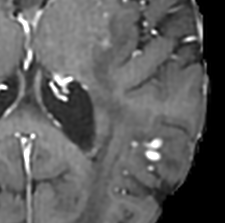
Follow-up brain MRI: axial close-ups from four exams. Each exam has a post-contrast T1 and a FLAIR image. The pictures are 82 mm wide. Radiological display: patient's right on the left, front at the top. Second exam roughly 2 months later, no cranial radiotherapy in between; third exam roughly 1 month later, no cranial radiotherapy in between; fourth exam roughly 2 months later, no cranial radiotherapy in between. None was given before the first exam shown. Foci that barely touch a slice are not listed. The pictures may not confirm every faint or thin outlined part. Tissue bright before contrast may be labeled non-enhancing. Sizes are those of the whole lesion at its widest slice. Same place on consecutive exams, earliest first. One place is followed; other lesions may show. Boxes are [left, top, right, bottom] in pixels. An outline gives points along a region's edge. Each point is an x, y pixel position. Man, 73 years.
First exam: 12 × 9 mm, 0.23 mL, parts at outline 132,142 136,142 137,146 134,147 and outline 155,138 161,139 163,144 156,151 161,158 152,161 144,154 149,149 147,144.
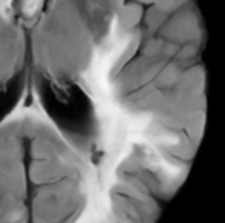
First exam, FLAIR: edema 77 × 44 mm at this level.
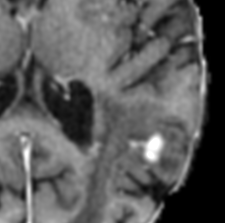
Second exam: 14 × 11 mm, 0.55 mL, outline 155,134 161,134 167,145 165,152 161,155 161,160 153,163 146,161 141,149 132,147 132,142 146,141.
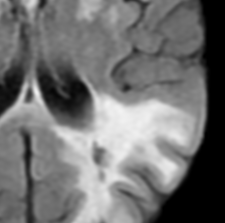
Second exam, FLAIR: edema 58 × 44 mm at this level.
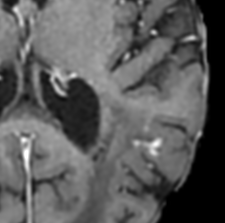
Third exam: 11 × 7 mm, 0.20 mL in three parts, outline 157,136 163,139 158,157 152,156 149,149 142,144 134,145 136,139 152,141.
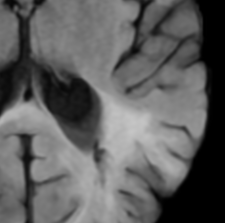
Third exam, FLAIR: edema 22 × 13 mm at this level, 3.4 mL in all.
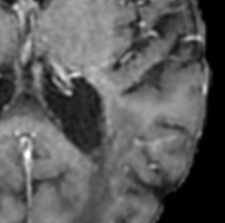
Fourth exam: 4 mm, 0.03 mL in two parts, faint, parts at box [134, 140, 139, 144] and box [151, 139, 159, 146].
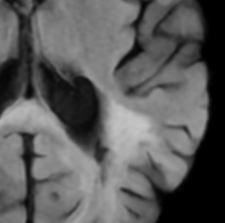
Fourth exam, FLAIR: edema 19 × 13 mm at this level.
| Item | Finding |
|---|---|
| Lesion | lesion in the left temporoparietal region |
| Second exam | measures 14 mm, previously 12 mm (volume 0.23 to 0.55 mL) |
| Third exam | has a volume of 0.20 mL, previously 0.55 mL |
| Fourth exam | has a volume of 0.03 mL, previously 0.20 mL |